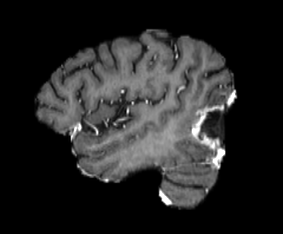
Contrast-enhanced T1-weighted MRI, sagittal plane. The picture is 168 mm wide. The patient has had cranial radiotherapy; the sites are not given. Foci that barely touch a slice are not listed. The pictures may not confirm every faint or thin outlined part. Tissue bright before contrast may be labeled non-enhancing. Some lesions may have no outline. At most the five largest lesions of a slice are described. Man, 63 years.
There is a surgical cavity in the right cerebral hemisphere, 20 × 14 mm on this slice. There is enhancement along the surgical cavity in the right cerebral hemisphere, measuring 27 mm long and up to 6 mm thick.